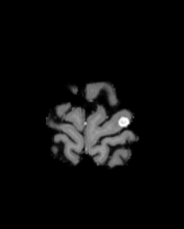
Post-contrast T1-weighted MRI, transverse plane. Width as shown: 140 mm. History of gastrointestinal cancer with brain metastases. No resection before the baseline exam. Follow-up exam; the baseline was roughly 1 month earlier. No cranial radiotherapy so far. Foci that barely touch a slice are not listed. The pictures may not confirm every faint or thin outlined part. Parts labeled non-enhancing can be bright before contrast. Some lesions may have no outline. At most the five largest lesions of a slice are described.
Findings: An enhancing metastasis in the left frontoparietal region measures 10 × 9 mm.
Impression: Enhancing metastasis in the left frontoparietal region.